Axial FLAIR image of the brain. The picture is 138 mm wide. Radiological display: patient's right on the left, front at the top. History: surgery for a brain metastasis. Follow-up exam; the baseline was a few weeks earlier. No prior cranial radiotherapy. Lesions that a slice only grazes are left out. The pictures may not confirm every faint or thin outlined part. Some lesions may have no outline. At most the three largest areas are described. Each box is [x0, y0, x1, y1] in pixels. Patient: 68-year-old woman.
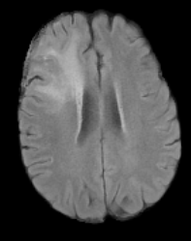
Findings: Bright signal of 60 × 42 mm, edema or treatment change, lies around the site of surgery in the right frontal lobe. Extent of the bright signal: box [31, 29, 85, 110].